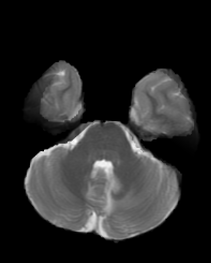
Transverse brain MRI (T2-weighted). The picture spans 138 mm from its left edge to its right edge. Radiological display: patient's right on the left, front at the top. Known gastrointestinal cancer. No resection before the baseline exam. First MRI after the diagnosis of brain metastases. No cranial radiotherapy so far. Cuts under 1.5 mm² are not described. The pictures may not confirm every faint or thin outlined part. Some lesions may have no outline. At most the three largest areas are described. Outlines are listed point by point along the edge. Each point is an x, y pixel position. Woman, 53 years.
Edema of 14 × 12 mm surrounds a 6 × 5 mm lesion in the right medial cerebellum. Extent of the bright signal: outline 85,181 96,181 99,185 96,191 98,195 95,195 95,192 93,190 91,190 88,193 91,197 94,197 94,200 91,202 84,198 84,195 81,191 81,185. An area of bright signal 9 × 5 mm across, in keeping with edema, touches no outlined lesion on this slice. Extent of the bright signal: outline 107,193 110,194 113,200 112,205 108,207 105,204 105,198.